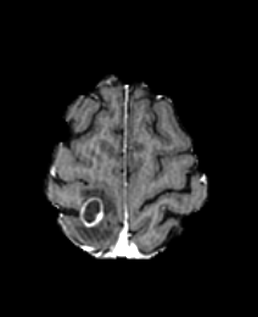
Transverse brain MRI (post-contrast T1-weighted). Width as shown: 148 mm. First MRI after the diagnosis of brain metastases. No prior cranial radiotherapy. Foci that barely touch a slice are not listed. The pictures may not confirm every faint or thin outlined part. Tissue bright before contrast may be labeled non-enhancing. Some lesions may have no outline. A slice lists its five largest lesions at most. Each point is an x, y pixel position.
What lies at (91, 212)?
In the right frontoparietal region there is a ring-enhancing lesion, 19 × 15 mm. It enhances as a rim around a non-enhancing center.
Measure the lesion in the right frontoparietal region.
About 19 × 15 mm.